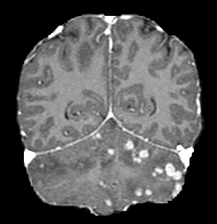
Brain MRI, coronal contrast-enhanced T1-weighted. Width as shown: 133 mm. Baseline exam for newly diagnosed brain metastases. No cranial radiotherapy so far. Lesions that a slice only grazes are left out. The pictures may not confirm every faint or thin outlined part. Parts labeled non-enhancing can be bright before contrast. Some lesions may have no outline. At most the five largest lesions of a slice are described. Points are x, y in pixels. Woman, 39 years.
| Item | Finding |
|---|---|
| Lesion 1 | enhancing metastasis in the posterior fossa, near the midline, 5 × 4 mm; (108, 202) |
| Lesion 2 | metastasis in the cerebellum near the midline, 5 mm; (110, 151) |
| Lesion 3 | enhancing mass in the left cerebellar hemisphere, 17 × 11 mm; (129, 145) |
| Lesion 4 | metastasis in the left cerebellar hemisphere, 10 × 5 mm in two parts; parts at (139, 191) and (148, 192) |
| Lesion 5 | metastasis in the left cerebellar hemisphere, 22 × 16 mm in three parts; parts at (158, 170) and (170, 170) and (178, 187) |